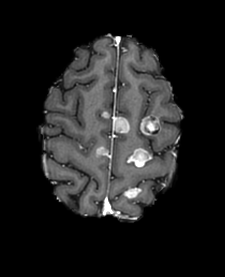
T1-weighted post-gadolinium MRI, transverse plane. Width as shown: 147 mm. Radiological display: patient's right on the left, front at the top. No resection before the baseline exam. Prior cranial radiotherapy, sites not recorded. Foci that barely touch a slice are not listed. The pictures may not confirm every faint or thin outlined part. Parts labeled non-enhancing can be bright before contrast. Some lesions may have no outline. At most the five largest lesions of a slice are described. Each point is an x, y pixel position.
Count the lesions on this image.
Six.
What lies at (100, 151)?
A metastatic lesion in the right frontal lobe measures 9 × 8 mm.